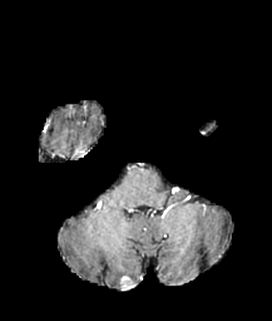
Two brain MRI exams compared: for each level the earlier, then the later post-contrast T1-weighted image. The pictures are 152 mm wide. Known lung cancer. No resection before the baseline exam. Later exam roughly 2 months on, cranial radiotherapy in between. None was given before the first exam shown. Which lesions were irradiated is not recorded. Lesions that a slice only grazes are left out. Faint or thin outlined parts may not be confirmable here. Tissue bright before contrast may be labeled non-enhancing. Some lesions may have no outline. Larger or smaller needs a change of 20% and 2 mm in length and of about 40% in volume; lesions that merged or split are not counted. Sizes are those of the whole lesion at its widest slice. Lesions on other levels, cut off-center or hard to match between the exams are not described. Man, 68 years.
Level 1, earlier: lesion in the right cerebellar hemisphere, 10 mm.
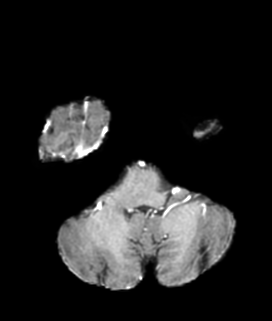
Level 1, later: the lesion in the right cerebellar hemisphere is no longer outlined (previously 10 mm).
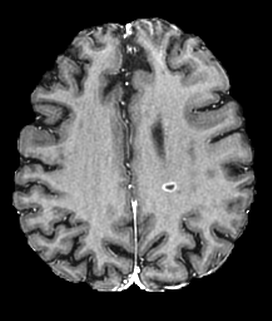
Level 2, earlier: lesion in the left frontoparietal region, 10 mm.
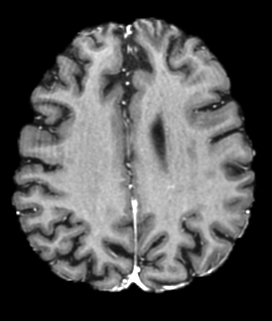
Level 2, later: the lesion in the left frontoparietal region has shrunk from 10 to 7 mm.
- Outlined metastases on the whole exam: two earlier, one now.
- Their total volume went from 0.64 to 0.03 mL.
- Among the lesions described: one smaller and one no longer outlined.